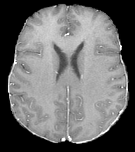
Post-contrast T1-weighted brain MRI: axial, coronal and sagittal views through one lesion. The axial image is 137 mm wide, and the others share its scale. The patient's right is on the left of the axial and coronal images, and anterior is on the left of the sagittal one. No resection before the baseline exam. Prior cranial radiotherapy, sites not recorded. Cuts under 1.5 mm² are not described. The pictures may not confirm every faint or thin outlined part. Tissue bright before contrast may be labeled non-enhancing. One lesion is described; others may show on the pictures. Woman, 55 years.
Axial: 128 mm from end to end in two parts.
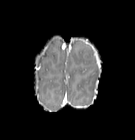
Coronal: 74 mm from end to end in three parts, faint.
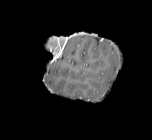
Sagittal: 81 mm from end to end in two parts.
Findings: The images show a plaque-like enhancing deposit over the right cerebral hemisphere. It extends over 128 mm in the axial plane and 111 mm in height; volume 13 mL.